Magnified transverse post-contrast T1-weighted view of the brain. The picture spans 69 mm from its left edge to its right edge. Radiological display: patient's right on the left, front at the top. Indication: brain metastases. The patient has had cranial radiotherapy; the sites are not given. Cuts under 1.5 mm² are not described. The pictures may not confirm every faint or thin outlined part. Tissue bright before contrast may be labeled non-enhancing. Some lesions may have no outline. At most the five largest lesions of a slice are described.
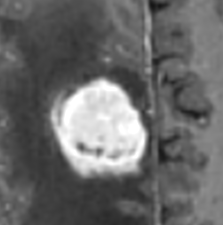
An enhancing lesion in the right cerebral hemisphere measures 35 × 31 mm. It is partly non-enhancing.